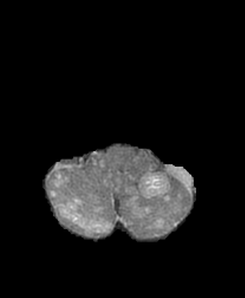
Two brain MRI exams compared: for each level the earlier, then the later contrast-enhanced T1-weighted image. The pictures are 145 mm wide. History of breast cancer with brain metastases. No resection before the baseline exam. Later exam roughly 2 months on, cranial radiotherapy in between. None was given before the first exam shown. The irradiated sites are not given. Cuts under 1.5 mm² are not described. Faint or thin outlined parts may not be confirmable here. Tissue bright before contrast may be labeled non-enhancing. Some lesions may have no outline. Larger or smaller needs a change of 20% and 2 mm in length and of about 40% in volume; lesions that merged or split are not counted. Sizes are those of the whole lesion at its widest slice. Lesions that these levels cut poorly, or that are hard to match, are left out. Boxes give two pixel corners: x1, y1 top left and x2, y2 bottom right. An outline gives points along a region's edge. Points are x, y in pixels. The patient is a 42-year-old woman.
Level 1, earlier: lesion in the right cerebellar hemisphere, 63 mm, largest parts at outline 57,174 61,174 61,177 64,180 64,183 56,187 54,184 54,180 57,178 56,176 and outline 73,198 78,198 82,201 81,206 79,205 77,207 77,212 79,214 82,214 84,217 87,217 89,219 95,216 97,221 103,219 104,222 107,221 111,223 111,228 109,229 109,231 104,233 96,233 91,231 90,233 75,225 70,220 62,217 59,213 59,204 63,203 65,205 68,201 72,202 and outline 101,158 105,160 105,168 100,167; lesion in the right cerebellar hemisphere, 5 mm, box x1=51 y1=190 x2=57 y2=197.
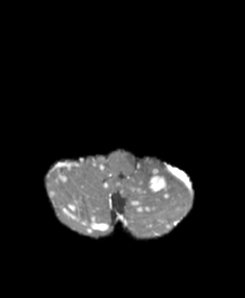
Level 1, later: the lesion in the right cerebellar hemisphere has a volume of 4.8 mL, previously 12 mL, largest parts at outline 63,208 82,221 84,222 87,220 89,224 92,222 91,217 95,216 97,223 107,223 110,229 105,232 94,231 92,234 88,234 87,228 89,227 83,226 70,218 68,219 62,213 and outline 74,201 77,201 79,210 72,212 68,208 68,204 74,204 75,206 76,205 and outline 59,174 63,176 66,176 67,177 67,182 62,183 59,180 58,181 58,183 56,180 58,178; the lesion in the right cerebellar hemisphere measures 5 mm, previously 5 mm (volume 0.08 to 0.05 mL), box x1=49 y1=191 x2=54 y2=198.
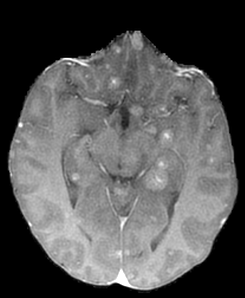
Level 2, earlier: lesion in the left cerebral hemisphere, 19 mm, parts at outline 160,171 165,175 167,184 163,189 158,188 152,190 146,185 150,177 and outline 160,161 163,161 165,164 165,169 159,168 158,163; lesion in the left cerebral hemisphere, 10 mm, outline 169,130 173,134 173,141 169,144 162,144 161,134; lesion in the paramedian occipital region, 13 mm, parts at outline 117,250 122,251 122,259 109,257 109,254 114,253 and outline 126,250 130,251 130,255 126,255 124,252; lesion in the right temporal lobe, 7 mm, outline 75,173 79,174 78,181 72,180 72,175; lesion in the right frontal lobe, 5 mm, box x1=116 y1=46 x2=121 y2=53.
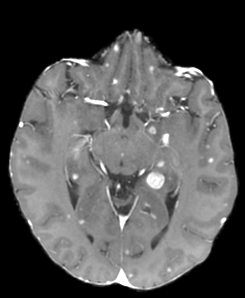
Level 2, later: the lesion in the left cerebral hemisphere has a volume of 0.67 mL, previously 0.86 mL, parts at outline 152,171 165,177 164,186 159,190 153,190 144,182 and outline 160,160 164,160 164,166 159,168 158,162; the lesion in the left cerebral hemisphere has a volume of 0.23 mL, previously 0.60 mL, outline 166,133 169,134 168,147 164,146 164,142 162,140; the lesion in the paramedian occipital region has a volume of 0.05 mL, previously 0.20 mL, box x1=125 y1=250 x2=129 y2=254; the lesion in the right temporal lobe measures 5 mm against 7 mm before (volume 0.09 to 0.05 mL), box x1=72 y1=173 x2=79 y2=181; the lesion in the right frontal lobe measures 5 mm against 5 mm before (volume 0.05 to 0.04 mL), box x1=114 y1=45 x2=118 y2=51.
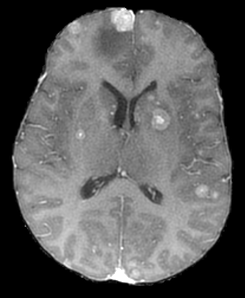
Level 3, earlier: lesion in the right frontal lobe, 19 mm, outline 121,8 129,10 134,16 131,31 117,32 111,22 111,12; lesion in the left deep gray matter, 23 mm, parts at outline 150,95 153,95 155,97 155,100 152,102 154,104 151,106 147,106 146,101 149,99 148,96 and outline 155,109 165,110 170,117 168,127 164,130 157,130 152,127 152,112; lesion in the left temporoparietal region, 15 mm, parts at outline 200,183 210,187 208,196 199,197 194,194 and outline 214,191 219,193 216,199 211,196; lesion in the left parieto-occipital region, 12 mm, parts at outline 132,259 136,259 136,264 134,266 130,266 130,261 and outline 134,269 139,271 138,278 133,278 131,276; lesion in the right deep gray matter, 7 mm, faint, outline 80,129 84,130 85,138 77,140 75,134.
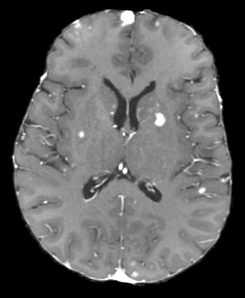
Level 3, later: the lesion in the right frontal lobe has a volume of 0.72 mL, previously 3.0 mL, outline 125,10 133,12 134,19 130,24 123,26 120,14; the lesion in the left deep gray matter has a volume of 0.45 mL, previously 1.3 mL, parts at outline 157,112 164,113 167,118 164,125 159,128 154,124 and outline 138,109 141,109 140,111 138,111; the lesion in the left temporoparietal region has a volume of 0.07 mL, previously 0.35 mL, box x1=200 y1=187 x2=206 y2=194; the lesion in the left parieto-occipital region has a volume of 0.13 mL, previously 0.24 mL, parts at box x1=131 y1=272 x2=139 y2=278 and box x1=131 y1=262 x2=135 y2=266; the lesion in the right deep gray matter decreased from 7 to 4 mm (volume 0.12 to 0.03 mL), box x1=79 y1=131 x2=85 y2=138.
{"changes": "one smaller"}